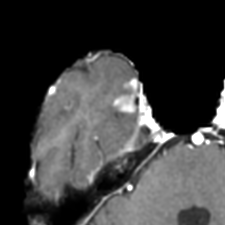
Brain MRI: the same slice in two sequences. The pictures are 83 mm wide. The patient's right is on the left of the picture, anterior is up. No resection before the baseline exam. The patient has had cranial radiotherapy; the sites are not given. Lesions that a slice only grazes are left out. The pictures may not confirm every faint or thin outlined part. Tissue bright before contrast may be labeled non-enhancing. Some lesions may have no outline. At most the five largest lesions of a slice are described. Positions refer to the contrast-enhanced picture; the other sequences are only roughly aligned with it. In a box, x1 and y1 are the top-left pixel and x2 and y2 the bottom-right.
T1-weighted post-gadolinium image.
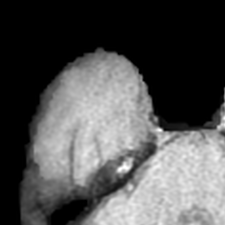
Unenhanced T1-weighted image.
There is a plaque-like enhancing deposit over the right temporal region, measuring 14 × 9 mm. Position: box x1=113 y1=78 x2=137 y2=114.